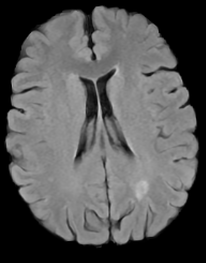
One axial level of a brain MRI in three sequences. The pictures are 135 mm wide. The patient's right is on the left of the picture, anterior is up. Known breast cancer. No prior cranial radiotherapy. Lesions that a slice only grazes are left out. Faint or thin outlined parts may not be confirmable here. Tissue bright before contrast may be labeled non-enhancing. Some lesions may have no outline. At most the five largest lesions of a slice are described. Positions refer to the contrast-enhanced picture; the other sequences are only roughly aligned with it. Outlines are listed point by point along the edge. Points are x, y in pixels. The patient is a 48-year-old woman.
T2 FLAIR image.
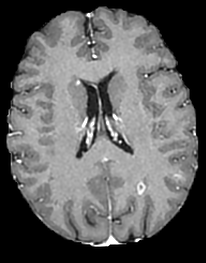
T1-weighted post-gadolinium image.
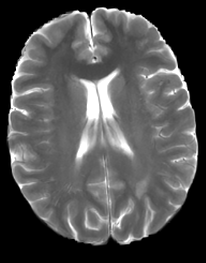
T2-weighted image.
Two lesions are outlined on this slice. An enhancing metastasis, 5 × 4 mm, lies in the right cerebral hemisphere. No surrounding edema is seen on this slice. In the picture: outline (77, 78) (81, 85) (74, 87). A metastatic lesion in the left parietal lobe measures 10 × 7 mm. Surrounding edema measures 15 × 11 mm on this slice. Position: outline (138, 181) (143, 181) (147, 186) (142, 195) (138, 195) (136, 190).